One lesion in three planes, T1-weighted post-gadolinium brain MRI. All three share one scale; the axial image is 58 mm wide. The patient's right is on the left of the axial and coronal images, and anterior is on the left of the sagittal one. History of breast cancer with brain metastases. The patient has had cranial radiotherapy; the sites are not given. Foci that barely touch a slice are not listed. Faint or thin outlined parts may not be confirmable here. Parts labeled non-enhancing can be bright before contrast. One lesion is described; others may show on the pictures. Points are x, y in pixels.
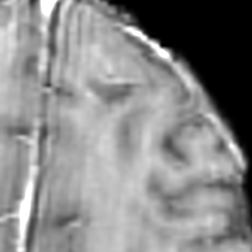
Axial: 9 × 5 mm, faint, (112, 70).
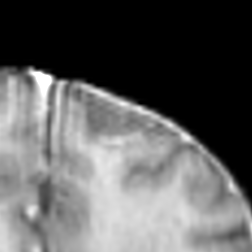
Coronal: 8 × 3 mm, faint, (107, 139).
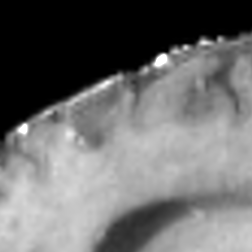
Sagittal: 6 × 4 mm in two parts, parts at (69, 136) and (80, 139).
- The images show a metastasis in the left frontal lobe.
- It measures 9 × 5 mm in the axial plane and 4 mm in total height, with a volume of 0.03 mL.